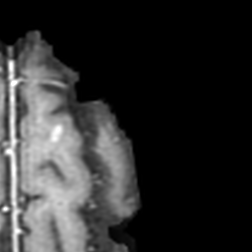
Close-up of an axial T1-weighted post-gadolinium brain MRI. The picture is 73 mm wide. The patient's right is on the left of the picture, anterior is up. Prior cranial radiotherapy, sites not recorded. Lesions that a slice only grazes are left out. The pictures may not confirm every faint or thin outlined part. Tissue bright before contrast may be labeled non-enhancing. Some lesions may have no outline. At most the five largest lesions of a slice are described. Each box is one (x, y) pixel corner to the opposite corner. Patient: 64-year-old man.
- In the left frontal lobe there is an enhancing lesion, 6 × 4 mm. In the picture: box (50, 125) to (62, 142).